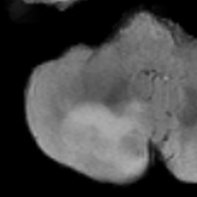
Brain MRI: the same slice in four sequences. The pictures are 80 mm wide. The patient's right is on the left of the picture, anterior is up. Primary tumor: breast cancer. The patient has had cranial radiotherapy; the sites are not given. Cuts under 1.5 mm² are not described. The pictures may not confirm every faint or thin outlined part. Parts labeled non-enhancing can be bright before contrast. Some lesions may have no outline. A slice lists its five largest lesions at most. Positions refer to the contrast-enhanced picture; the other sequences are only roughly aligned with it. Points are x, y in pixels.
FLAIR image.
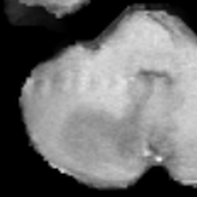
Pre-contrast T1-weighted image.
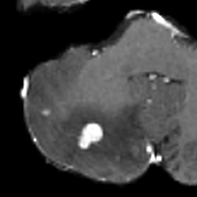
Contrast-enhanced T1-weighted image.
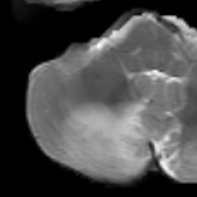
T2-weighted image.
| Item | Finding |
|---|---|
| Lesion 1 | enhancing metastasis in the right cerebellar hemisphere, 4 mm; (46, 113) |
| Lesion 2 | metastatic lesion in the right cerebellar hemisphere, 13 × 10 mm, edema 36 × 29 mm; (92, 132) |
| Lesion 3 | faint lesion in the right cerebellar hemisphere, 11 × 4 mm in two parts, shared edema; parts at (117, 158) and (134, 149) |